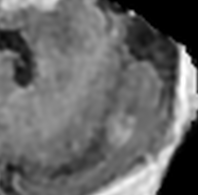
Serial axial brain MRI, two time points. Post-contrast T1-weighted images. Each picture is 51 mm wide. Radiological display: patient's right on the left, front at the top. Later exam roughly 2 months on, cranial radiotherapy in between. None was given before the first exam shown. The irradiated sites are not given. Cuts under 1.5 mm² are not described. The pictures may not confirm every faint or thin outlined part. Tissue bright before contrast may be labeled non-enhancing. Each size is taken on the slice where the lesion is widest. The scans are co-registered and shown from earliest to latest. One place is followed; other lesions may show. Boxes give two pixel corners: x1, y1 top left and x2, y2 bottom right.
First exam: 11 × 8 mm, 0.28 mL, faint, box x1=107 y1=110 x2=135 y2=148.
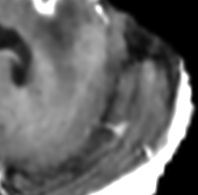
Second exam: 7 × 3 mm, 0.06 mL, box x1=113 y1=121 x2=132 y2=140.
{"lesion": "lesion in the left cerebellar hemisphere", "second exam": "has shrunk from 11 to 7 mm"}